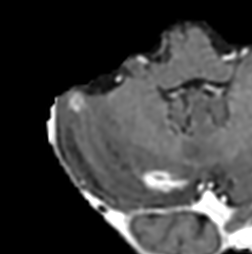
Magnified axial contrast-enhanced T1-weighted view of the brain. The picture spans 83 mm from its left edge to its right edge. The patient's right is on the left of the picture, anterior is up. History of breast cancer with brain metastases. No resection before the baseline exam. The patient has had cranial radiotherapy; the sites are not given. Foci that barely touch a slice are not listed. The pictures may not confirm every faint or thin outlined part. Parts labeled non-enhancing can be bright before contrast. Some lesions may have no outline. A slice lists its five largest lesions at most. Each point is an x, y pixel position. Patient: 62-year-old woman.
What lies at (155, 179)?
A metastasis, 15 × 8 mm, lies in the right cerebellar hemisphere.